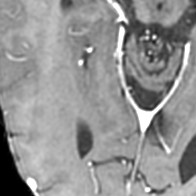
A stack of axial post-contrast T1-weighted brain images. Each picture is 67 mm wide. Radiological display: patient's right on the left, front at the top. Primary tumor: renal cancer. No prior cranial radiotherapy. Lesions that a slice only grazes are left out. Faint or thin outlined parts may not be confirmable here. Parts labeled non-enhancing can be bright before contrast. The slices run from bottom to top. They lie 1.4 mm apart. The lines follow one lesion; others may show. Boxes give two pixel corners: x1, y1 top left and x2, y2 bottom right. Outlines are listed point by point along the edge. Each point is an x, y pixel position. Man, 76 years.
Slice 1: the lesion has no outline here.
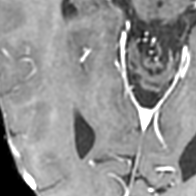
Slice 2: 5 × 4 mm, faint, outline 56,105 60,117 51,121 48,113.
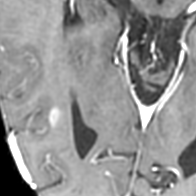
Slice 3: 8 × 5 mm, outline 55,105 61,111 61,121 51,129 47,115.
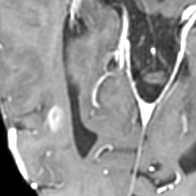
Slice 4: 10 × 7 mm, outline 55,105 62,107 65,119 60,131 49,132 44,125 46,113.
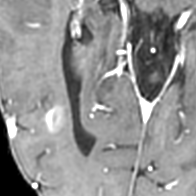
Slice 5: 10 × 9 mm, outline 55,104 65,109 65,123 61,132 47,132 41,115.
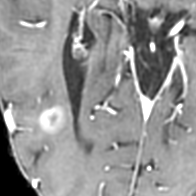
Slice 6: 11 × 9 mm, outline 54,105 64,109 65,123 60,131 49,134 42,131 38,119 44,108.
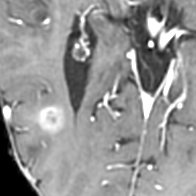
Slice 7: 11 × 11 mm, outline 54,102 66,111 66,127 52,135 42,131 35,113.
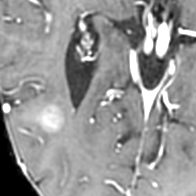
Slice 8: 10 × 10 mm, outline 51,103 59,106 65,115 65,123 58,132 45,132 36,121 36,115.
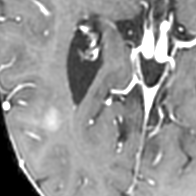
Slice 9: 10 × 7 mm, outline 51,104 61,113 61,127 56,132 47,132 42,127 42,115.
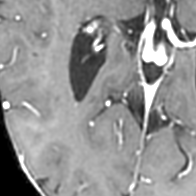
Slice 10: 4 mm, faint, box x1=50 y1=118 x2=59 y2=128.
There is a metastasis in the right temporo-occipital region. Overall size: 11 × 11 mm axially, 12 mm craniocaudally; volume 0.57 mL.